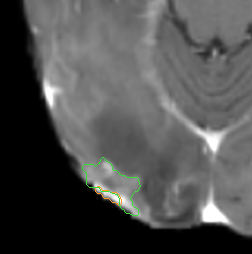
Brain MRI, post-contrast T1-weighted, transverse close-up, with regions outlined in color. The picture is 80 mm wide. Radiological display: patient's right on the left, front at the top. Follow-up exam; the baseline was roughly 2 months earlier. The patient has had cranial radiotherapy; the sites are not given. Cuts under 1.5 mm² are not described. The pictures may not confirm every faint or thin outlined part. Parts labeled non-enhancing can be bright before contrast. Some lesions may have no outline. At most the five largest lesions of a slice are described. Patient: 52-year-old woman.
Orange: tumor; green: surgical cavity.
Postoperative cavity near the tentorium on the right, 23 × 12 mm. Enhancing tissue at the cavity margin, 9 × 3 mm, lies over the right occipital region.